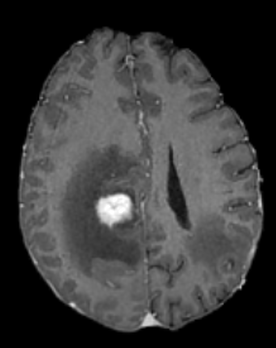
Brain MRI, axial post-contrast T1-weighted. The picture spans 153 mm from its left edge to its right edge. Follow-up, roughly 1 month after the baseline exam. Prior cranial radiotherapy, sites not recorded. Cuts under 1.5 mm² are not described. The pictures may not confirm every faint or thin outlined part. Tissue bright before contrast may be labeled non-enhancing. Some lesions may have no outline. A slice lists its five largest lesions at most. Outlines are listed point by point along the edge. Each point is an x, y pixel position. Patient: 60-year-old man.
Findings: There is a metastasis in the right cerebral hemisphere, measuring 22 × 20 mm. Location in the picture: outline (115, 193) (130, 196) (133, 210) (130, 220) (109, 228) (98, 221) (95, 202) (101, 196).
Impression: Enhancing mass in the right cerebral hemisphere.